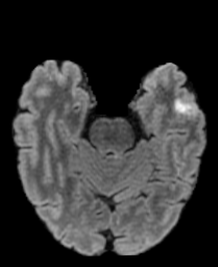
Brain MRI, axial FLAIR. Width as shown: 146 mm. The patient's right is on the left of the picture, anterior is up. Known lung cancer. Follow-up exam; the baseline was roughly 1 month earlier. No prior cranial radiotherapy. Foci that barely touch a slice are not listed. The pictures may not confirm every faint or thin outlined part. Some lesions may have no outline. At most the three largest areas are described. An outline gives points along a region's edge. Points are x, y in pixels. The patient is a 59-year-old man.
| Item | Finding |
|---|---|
| Edema 1 | 18 × 13 mm in the left temporal lobe; outline 176,98 187,98 193,101 198,108 198,114 195,117 182,117 176,114 174,111, leaving out outline 186,106 195,106 195,113 191,115 187,114 185,112 |